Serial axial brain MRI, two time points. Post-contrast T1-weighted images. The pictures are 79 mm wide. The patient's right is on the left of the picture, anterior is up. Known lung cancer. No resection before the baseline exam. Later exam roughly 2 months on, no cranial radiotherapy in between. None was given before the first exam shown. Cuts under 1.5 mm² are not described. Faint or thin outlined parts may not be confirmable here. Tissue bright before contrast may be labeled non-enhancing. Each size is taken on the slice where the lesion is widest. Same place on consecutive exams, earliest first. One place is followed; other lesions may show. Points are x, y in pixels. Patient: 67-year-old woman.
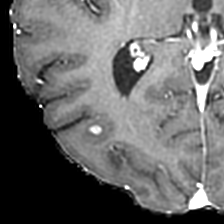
First exam: 6 × 4 mm, 0.04 mL, (95, 128).
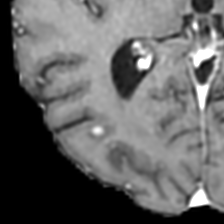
Second exam: 6 × 5 mm, 0.07 mL, (97, 130).
A metastasis in the right parieto-occipital region is followed. On the second exam, it measures 6 mm against 6 mm before (volume 0.04 to 0.07 mL).